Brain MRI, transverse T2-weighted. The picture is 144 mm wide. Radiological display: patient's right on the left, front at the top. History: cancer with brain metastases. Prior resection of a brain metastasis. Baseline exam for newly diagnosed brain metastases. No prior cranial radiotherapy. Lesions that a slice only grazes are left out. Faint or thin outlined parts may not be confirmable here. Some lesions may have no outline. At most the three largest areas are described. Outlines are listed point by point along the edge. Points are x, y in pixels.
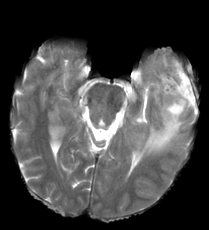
The surgical cavity in the left temporal lobe is bordered by 64 × 26 mm of bright signal, edema or treatment change. Extent of the bright signal: outline 181,99 189,105 194,105 198,113 197,120 192,126 190,141 187,146 182,150 170,149 162,152 156,157 147,157 129,173 131,159 136,155 136,152 146,138 148,131 153,133 162,133 173,128 182,121 179,119 178,114 179,106 182,103. A further patch of bright signal, 40 × 17 mm, borders the same cavity. Extent of the bright signal: outline 157,50 167,50 168,58 167,69 159,77 161,102 156,107 152,101 149,86 145,82 142,69 146,56.